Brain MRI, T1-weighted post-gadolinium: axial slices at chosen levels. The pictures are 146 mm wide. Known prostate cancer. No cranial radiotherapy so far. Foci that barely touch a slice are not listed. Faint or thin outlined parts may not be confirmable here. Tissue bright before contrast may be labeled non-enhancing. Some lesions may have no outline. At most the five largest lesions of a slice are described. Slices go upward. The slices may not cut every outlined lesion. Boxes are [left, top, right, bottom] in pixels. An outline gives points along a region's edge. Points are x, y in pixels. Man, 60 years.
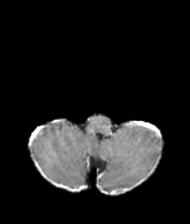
Slice 1: Sheet-like enhancing lesion on both sides of the midline, 100 mm from end to end in three parts.
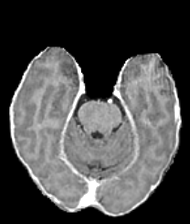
Slice 2: Thin, surface-based enhancing metastasis on both sides of the midline, 142 mm from end to end in six parts.
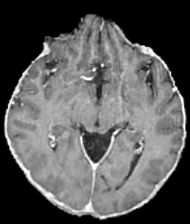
Slice 3: Sheet-like enhancing lesion on both sides of the midline, 147 mm from end to end in five parts.
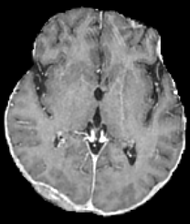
Slice 4: Sheet-like enhancing lesion on both sides of the midline, 142 mm from end to end in two parts; enhancing lesion at the surface of the left frontal lobe, 5 × 2 mm.
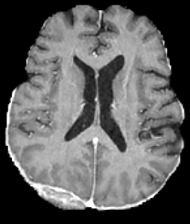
Slice 5: Thin, surface-based enhancing metastasis on both sides of the midline, 140 mm from end to end in three parts; thin, surface-based enhancing metastasis over the left frontal region, 9 × 3 mm; sheet-like enhancing lesion over the left frontoparietal region, 13 mm long and up to 3 mm thick.
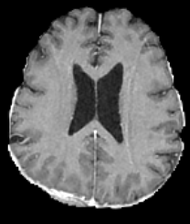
Slice 6: Sheet-like enhancing lesion on both sides of the midline, 138 mm from end to end in four parts; thin, surface-based enhancing metastasis over the left frontal region, 16 mm long and up to 3 mm thick; plaque-like enhancing deposit over the left frontoparietal region, 27 mm long and up to 3 mm thick.
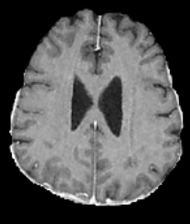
Slice 7: Sheet-like enhancing lesion on both sides of the midline, 132 mm from end to end in six parts; sheet-like enhancing lesion over the left frontal region, 14 mm long and up to 3 mm thick; thin, surface-based enhancing metastasis over the left frontoparietal region, 21 mm long and up to 3 mm thick.
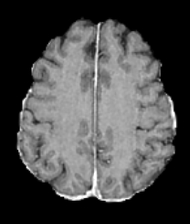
Slice 8: Plaque-like enhancing deposit on both sides of the midline, 127 mm from end to end in seven parts; lesion at the surface of the right frontal lobe, 6 × 4 mm, outline 46,47 48,47 48,53 43,53 45,51; plaque-like enhancing deposit over the left frontoparietal region, 27 mm long and up to 4 mm thick.
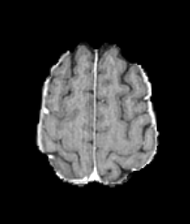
Slice 9: Sheet-like enhancing lesion on both sides of the midline, 99 mm from end to end in four parts; thin, surface-based enhancing metastasis over the left frontoparietal region, 72 mm long and up to 6 mm thick.
Number of metastases: five; total tumor volume 85 mL. The largest by volume, 147 × 138 mm, is on both sides of the midline.